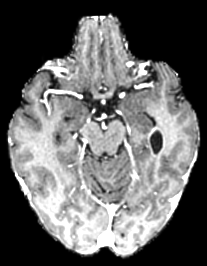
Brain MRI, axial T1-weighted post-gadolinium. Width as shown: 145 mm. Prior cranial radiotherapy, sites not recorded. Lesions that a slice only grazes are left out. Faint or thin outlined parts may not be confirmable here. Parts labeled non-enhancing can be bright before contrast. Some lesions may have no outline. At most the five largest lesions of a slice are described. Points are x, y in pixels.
- A centrally non-enhancing metastasis in the left temporal lobe measures 23 × 14 mm. It enhances as a rim around a non-enhancing center. In the picture: (156, 140).